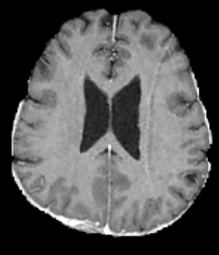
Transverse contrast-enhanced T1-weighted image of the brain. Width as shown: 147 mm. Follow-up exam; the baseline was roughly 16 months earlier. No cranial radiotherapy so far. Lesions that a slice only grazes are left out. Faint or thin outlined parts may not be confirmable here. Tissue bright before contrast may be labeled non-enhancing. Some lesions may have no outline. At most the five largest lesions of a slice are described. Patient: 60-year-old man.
This slice shows three metastases. A sheet-like enhancing lesion on both sides of the midline measures 137 mm from end to end in four parts. A plaque-like enhancing deposit over the left frontal region measures 14 mm long and up to 4 mm thick. A plaque-like enhancing deposit, 27 mm long and up to 3 mm thick, lies over the left frontoparietal region.